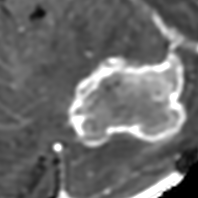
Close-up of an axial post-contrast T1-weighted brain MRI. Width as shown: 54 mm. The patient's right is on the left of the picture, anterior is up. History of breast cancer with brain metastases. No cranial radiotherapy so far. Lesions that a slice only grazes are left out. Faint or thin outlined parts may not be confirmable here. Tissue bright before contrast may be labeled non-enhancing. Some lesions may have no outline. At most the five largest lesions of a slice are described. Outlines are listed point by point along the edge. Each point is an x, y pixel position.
- Postoperative cavity near the tentorium on the left, 33 × 24 mm. Position: outline 164,53 171,54 184,77 184,90 176,102 181,122 175,130 149,135 137,125 114,125 103,135 82,135 76,129 74,107 82,104 105,76 119,68 143,76 158,66.
- Enhancement along the surgical cavity, 32 × 26 mm in two parts, lies in the left cerebellar hemisphere. Position: parts at outline 109,55 120,55 135,63 157,68 145,76 133,76 121,69 107,76 87,101 74,109 76,128 84,135 101,135 112,125 139,125 143,131 154,135 174,130 180,123 175,135 159,143 141,143 132,135 119,133 98,148 87,148 79,140 76,131 66,122 68,103 76,85 101,59 and outline 177,100 181,102 181,111 176,106.